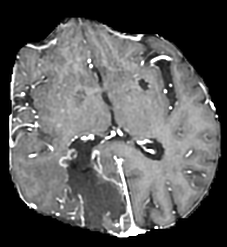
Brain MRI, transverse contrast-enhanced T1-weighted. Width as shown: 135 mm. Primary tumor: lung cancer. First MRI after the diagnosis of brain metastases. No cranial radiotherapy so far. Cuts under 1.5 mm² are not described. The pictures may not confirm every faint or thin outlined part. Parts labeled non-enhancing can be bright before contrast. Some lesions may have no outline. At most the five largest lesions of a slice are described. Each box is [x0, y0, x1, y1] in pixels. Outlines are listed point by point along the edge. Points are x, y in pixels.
There is a surgical cavity in the right parieto-occipital region, 54 × 33 mm on this slice. Position: box [62, 152, 126, 232]. Enhancing tissue at the cavity margin in the right frontoparietal region measures 12 mm long and up to 4 mm thick. In the picture: outline 68,150 73,150 73,152 72,152 70,155 72,159 71,160 68,159 65,159 62,162 64,164 67,164 68,165 67,169 65,169 61,167 61,166 59,164 58,164 58,160 59,158 61,157 61,156 66,154. Enhancing tissue at the cavity margin in the right cerebral hemisphere measures 12 mm long and up to 4 mm thick. Position: outline 93,150 99,150 100,152 100,162 103,169 98,165 97,161 98,156 97,155 94,159 91,158 91,153.